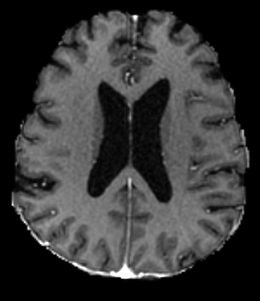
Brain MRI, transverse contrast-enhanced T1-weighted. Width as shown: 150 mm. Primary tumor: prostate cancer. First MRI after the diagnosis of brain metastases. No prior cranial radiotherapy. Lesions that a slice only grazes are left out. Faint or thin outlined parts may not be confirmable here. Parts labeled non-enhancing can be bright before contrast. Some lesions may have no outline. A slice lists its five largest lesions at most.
Findings: Three lesions are outlined on this slice. Over the right parieto-occipital region there is a thin, surface-based enhancing metastasis, 16 mm long and up to 3 mm thick. A plaque-like enhancing deposit, 33 mm from end to end in two parts, lies over the right frontoparietal region. Over the left parieto-occipital region there is a sheet-like enhancing lesion, 13 mm long and up to 3 mm thick.
Impression: Multiple brain metastases.